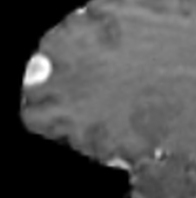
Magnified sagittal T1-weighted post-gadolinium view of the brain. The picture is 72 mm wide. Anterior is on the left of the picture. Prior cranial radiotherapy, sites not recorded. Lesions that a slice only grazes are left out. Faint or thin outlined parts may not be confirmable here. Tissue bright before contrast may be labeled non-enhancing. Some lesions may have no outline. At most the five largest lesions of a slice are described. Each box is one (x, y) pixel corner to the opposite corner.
An enhancing metastasis, 14 × 11 mm, lies in the right frontal lobe. Location in the picture: box (22, 52) to (53, 89).